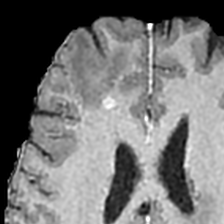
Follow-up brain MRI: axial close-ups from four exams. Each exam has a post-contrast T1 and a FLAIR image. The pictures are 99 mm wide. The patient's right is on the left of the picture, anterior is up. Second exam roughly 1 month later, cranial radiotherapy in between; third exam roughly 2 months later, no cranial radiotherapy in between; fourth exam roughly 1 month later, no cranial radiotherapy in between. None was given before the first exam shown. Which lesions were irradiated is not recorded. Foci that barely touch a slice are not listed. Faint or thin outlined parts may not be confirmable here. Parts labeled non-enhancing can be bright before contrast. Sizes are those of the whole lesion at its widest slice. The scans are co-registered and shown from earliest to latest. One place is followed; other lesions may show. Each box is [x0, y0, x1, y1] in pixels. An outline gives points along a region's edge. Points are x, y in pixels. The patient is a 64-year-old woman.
First exam: 8 × 8 mm, 0.19 mL, outline 107,96 115,98 117,105 115,108 105,109 103,107 102,101.
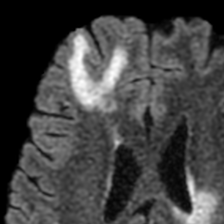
First exam, FLAIR: edema 39 × 30 mm at this level, 2.4 mL in all.
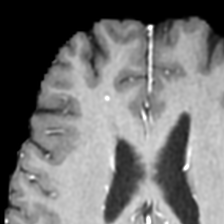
Second exam: 4 mm, 0.01 mL, box [104, 95, 109, 101].
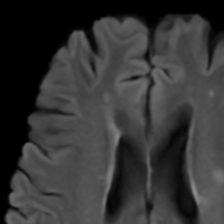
Second exam, FLAIR image.
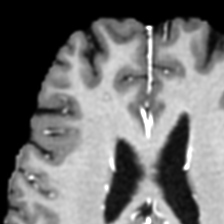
Third exam: 3 mm, 0.004 mL, faint, box [105, 96, 110, 100].
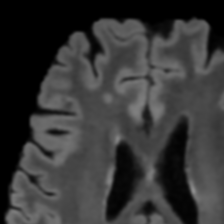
Third exam, FLAIR image.
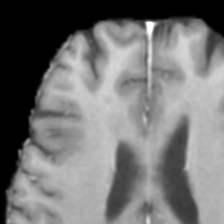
Fourth exam: no lesion outlined at this place.
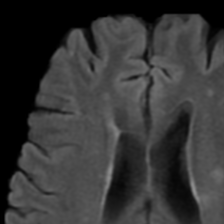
Fourth exam, FLAIR image.
A lesion in the right frontal lobe is followed. On the second exam, it decreased from 8 to 4 mm (volume 0.19 to 0.01 mL). On the third exam, it measures 3 mm against 4 mm before (volume 0.01 to 0.004 mL). On the fourth exam, it is not outlined any more (3 mm before).